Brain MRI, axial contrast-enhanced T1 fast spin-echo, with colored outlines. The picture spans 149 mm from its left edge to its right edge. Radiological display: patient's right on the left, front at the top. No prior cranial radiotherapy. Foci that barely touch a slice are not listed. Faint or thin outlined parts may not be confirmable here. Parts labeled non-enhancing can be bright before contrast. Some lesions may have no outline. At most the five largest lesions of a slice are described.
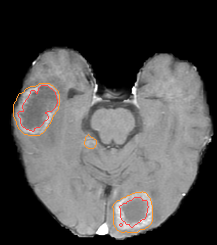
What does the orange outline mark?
A centrally non-enhancing metastasis in the right temporal lobe measures 38 × 29 mm. It enhances as a rim around a non-enhancing center. A faint lesion near the tentorium on the right measures 10 × 8 mm. There is a ring-enhancing lesion in the left parieto-occipital region, measuring 32 × 28 mm. It enhances as a rim around a non-enhancing center.
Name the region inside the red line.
The non-enhancing core, 33 × 21 mm.